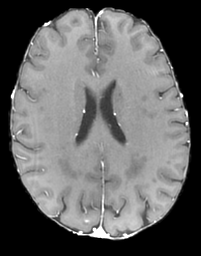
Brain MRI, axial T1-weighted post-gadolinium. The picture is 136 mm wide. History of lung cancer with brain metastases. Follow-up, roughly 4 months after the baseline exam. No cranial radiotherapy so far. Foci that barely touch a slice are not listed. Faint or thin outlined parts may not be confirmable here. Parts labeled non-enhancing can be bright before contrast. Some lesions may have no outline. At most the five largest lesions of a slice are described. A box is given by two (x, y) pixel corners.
Findings: In the right parieto-occipital region there is an enhancing nodule, 4 mm. Position: box (85, 220)-(90, 223).
Impression: Metastasis in the right parieto-occipital region.